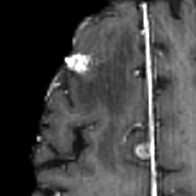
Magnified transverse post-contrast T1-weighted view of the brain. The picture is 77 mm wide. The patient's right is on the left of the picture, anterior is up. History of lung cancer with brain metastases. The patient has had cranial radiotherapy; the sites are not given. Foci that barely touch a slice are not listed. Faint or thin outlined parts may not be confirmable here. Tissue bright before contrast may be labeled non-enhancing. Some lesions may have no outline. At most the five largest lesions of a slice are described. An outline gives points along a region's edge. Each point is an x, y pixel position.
There is a metastasis in the right frontal lobe, measuring 10 × 8 mm. In the picture: outline 76,53 90,55 91,69 89,72 77,73 67,66 66,59. An enhancing lesion, 8 × 7 mm, lies in the paramedian frontal region. In the picture: outline 142,142 147,142 149,148 147,160 139,160 136,152 133,150.